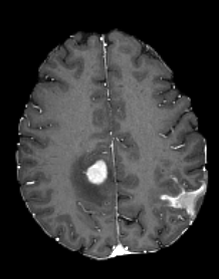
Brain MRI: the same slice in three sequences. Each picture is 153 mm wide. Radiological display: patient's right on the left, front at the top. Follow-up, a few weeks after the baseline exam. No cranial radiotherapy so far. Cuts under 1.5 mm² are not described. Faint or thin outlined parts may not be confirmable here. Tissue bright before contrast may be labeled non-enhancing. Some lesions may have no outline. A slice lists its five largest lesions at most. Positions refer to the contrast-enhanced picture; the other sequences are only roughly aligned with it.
T1-weighted post-gadolinium image.
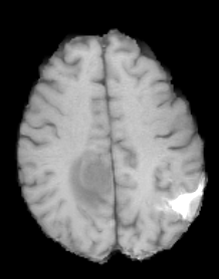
Unenhanced T1-weighted image.
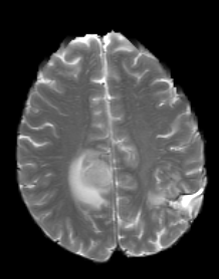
T2-weighted image.
Findings: A resection cavity of 33 × 20 mm lies in the left parieto-occipital region. T2/FLAIR-bright signal of 26 × 16 mm, edema or treatment change, borders it. There is an enhancing mass in the right frontoparietal region, measuring 19 × 16 mm. Bright T2/FLAIR signal (edema or treatment change) of 46 × 33 mm surrounds it. Over the left parietal region there is enhancement along the surgical cavity, 20 mm from end to end in three parts. The same patch of bright signal touches it.
Impression: Enhancing metastasis in the right frontoparietal region.